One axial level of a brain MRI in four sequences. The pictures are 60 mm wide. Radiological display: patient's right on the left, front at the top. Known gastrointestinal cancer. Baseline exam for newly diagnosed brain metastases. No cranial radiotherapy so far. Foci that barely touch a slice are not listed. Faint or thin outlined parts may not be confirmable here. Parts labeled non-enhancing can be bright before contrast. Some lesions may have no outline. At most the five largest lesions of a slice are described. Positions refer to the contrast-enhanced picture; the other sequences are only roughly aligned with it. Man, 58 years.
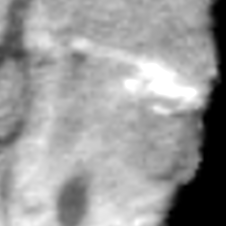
Pre-contrast T1-weighted image.
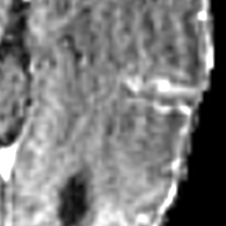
T1-weighted post-gadolinium image.
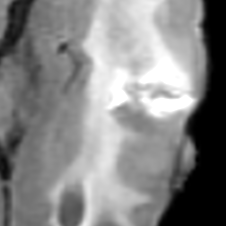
FLAIR image.
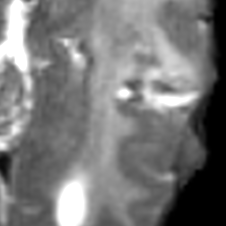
T2-weighted image.
Findings: There is a surgical cavity in the left temporal lobe, 20 × 14 mm on this slice. T2/FLAIR-bright signal of 73 × 44 mm, edema or treatment change, borders it. There is enhancing tissue at the cavity margin in the left temporal lobe, measuring 16 × 11 mm in five parts. The bright signal around the cavity reaches it. In the left temporal lobe there is enhancement along the surgical cavity, 6 × 2 mm. It lies within the bright signal around the cavity.
Impression: Enhancing tissue at the cavity margin in the left temporal lobe.